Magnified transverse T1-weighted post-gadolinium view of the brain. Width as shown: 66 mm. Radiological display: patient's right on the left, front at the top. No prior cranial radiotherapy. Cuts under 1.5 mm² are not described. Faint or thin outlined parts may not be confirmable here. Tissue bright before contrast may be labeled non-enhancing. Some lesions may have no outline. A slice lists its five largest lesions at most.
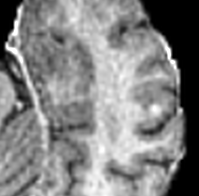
Findings: An enhancing lesion, 5 mm, lies in the left temporal lobe.
Impression: Metastasis in the left temporal lobe.